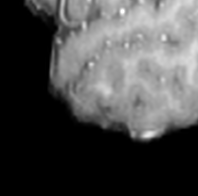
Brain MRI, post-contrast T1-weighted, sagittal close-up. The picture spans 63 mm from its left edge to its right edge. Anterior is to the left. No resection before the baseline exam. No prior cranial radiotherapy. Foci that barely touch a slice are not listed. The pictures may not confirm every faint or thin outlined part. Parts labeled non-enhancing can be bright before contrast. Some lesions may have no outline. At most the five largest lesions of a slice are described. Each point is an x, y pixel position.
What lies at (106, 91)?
There is an enhancing nodule in the right temporal lobe, measuring 6 × 5 mm.
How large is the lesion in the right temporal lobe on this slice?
About 6 × 5 mm.
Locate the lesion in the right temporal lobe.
(106, 91).